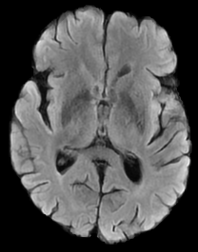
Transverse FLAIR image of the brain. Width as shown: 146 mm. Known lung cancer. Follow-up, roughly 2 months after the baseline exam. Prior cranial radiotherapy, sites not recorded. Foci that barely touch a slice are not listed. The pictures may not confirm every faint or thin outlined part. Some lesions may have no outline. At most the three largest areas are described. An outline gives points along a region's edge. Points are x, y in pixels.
Edema of 11 × 8 mm is seen at this level, with no outlined lesion in it. Extent of the bright signal: outline 171,96 174,97 176,106 171,110 167,110 166,109 167,105 166,100 169,100. Edema of 6 × 4 mm is seen at this level, with no outlined lesion in it. Extent of the bright signal: outline 152,102 157,103 159,107 153,108 151,105.